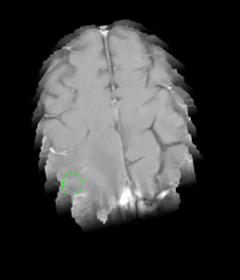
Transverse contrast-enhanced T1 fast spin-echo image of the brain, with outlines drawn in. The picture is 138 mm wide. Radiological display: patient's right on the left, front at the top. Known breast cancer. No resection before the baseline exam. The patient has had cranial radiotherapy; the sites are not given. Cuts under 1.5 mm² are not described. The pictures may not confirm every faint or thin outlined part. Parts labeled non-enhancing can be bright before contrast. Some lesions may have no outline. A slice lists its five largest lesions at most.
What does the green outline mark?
There is a faint lesion in the right frontoparietal region, measuring 13 × 12 mm.